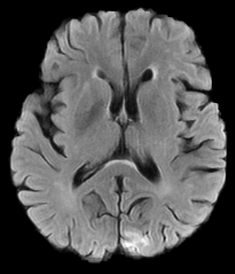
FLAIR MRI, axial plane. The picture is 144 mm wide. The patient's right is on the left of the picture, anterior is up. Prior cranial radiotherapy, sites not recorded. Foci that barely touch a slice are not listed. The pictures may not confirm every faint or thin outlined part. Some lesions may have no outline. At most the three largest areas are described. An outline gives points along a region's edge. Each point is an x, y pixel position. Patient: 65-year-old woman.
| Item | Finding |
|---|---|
| Edema 1 | 20 × 15 mm in the left parieto-occipital region; outline 130,230 131,235 138,241 141,238 140,234 151,240 151,249 148,255 131,254 123,248 121,241 125,238 124,232 |